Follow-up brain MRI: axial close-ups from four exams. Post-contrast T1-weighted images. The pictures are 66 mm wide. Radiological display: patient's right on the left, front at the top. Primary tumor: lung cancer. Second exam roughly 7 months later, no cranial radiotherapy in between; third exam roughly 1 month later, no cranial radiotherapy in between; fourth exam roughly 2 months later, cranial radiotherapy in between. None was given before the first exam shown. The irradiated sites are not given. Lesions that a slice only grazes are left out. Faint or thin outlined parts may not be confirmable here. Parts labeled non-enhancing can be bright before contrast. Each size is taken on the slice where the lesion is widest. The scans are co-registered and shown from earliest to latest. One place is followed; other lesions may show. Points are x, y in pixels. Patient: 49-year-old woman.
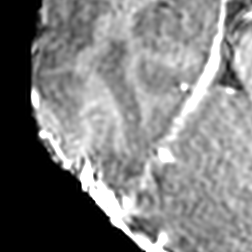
First exam: no lesion outlined at this place.
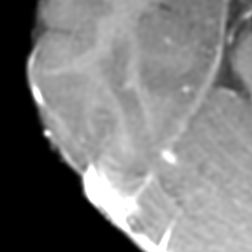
Second exam: 3 mm, 0.009 mL, faint, (128, 85).
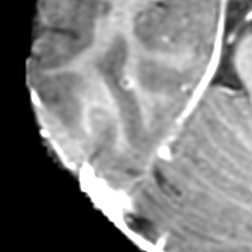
Third exam: 5 × 4 mm, 0.05 mL, (126, 83).
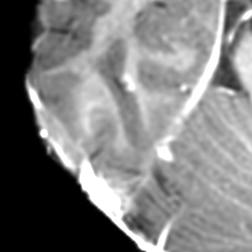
Fourth exam: 7 × 4 mm, 0.05 mL, (127, 78).
Target: a metastasis in the right temporal lobe. On the second exam, it is new, measuring 3 mm. On the third exam, it has grown from 3 to 5 mm (volume 0.009 to 0.05 mL). On the fourth exam, it measures 7 mm against 5 mm before (volume 0.05 to 0.05 mL).